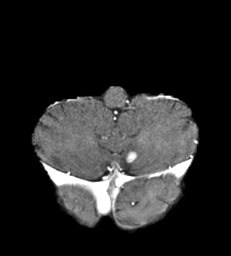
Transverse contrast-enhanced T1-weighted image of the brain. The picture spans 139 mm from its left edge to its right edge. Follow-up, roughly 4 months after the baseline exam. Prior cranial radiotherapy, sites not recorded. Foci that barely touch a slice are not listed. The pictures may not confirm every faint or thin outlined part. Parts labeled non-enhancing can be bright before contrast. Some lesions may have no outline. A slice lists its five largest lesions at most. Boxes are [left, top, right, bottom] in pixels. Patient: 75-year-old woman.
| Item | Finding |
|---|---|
| Lesion 1 | enhancing lesion in the left medial cerebellum, 9 × 7 mm; box [126, 150, 138, 163] |